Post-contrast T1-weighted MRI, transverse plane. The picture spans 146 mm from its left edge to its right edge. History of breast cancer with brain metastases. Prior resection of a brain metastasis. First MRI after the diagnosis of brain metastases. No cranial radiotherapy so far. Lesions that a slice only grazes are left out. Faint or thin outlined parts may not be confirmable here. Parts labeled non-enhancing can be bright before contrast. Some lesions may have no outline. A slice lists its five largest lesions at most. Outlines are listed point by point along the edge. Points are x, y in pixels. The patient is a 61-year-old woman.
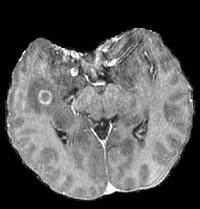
Findings: An enhancing lesion, 12 × 12 mm, lies in the right temporal lobe. In the picture: outline 42,89 50,90 53,94 52,101 49,105 40,104 37,98 39,91.
Impression: Enhancing lesion in the right temporal lobe.